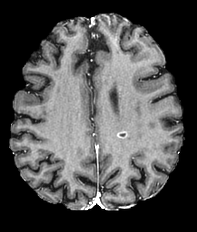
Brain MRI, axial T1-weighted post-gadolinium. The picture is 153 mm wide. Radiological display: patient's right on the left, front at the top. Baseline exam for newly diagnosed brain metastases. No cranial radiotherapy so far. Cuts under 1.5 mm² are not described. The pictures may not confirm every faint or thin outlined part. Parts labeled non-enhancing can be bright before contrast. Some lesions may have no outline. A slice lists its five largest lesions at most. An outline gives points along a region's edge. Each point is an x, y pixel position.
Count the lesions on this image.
One: 9 × 8 mm in the left frontoparietal region.
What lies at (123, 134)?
An enhancing lesion, 9 × 8 mm, lies in the left frontoparietal region. Its center does not enhance.